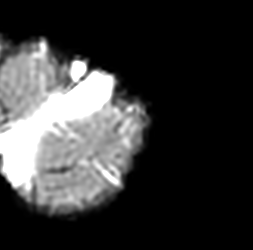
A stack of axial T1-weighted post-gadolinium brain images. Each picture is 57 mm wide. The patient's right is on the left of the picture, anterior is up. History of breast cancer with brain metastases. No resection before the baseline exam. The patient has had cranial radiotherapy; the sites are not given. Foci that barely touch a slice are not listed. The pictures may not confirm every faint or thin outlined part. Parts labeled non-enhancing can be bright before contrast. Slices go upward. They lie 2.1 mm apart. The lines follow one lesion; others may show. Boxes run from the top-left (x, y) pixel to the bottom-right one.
Slice 1: the lesion has no outline here.
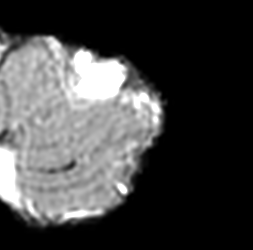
Slice 2: 9 × 7 mm, with a part labeled non-enhancing, box (102, 139) to (139, 168).
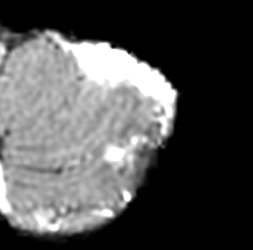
Slice 3: 12 × 7 mm, with a part labeled non-enhancing, box (102, 136) to (149, 167).
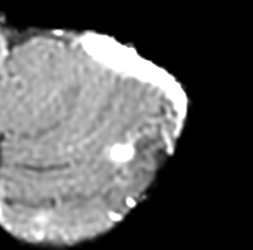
Slice 4: 15 × 9 mm in three parts, parts at box (102, 130) to (134, 168) and box (114, 177) to (127, 186) and box (146, 130) to (155, 136).
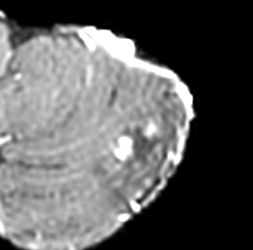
Slice 5: 13 × 10 mm in two parts, parts at box (104, 124) to (133, 161) and box (142, 121) to (158, 136).
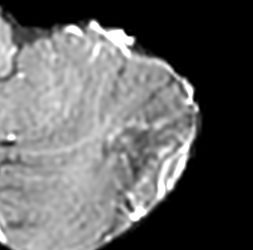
Slice 6: 16 × 12 mm in seven parts, largest parts at box (108, 127) to (124, 142) and box (120, 152) to (130, 167) and box (158, 145) to (172, 158).
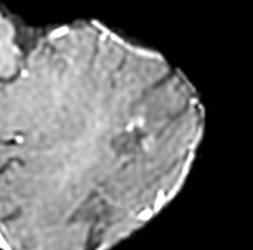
Slice 7: 13 × 11 mm in four parts, largest parts at box (102, 146) to (114, 158) and box (125, 114) to (146, 130) and box (142, 136) to (155, 150).
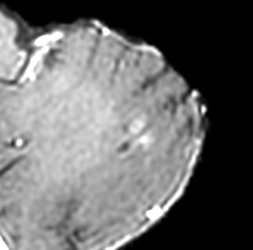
Slice 8: 12 × 9 mm in two parts, parts at box (115, 114) to (155, 160) and box (143, 159) to (149, 167).
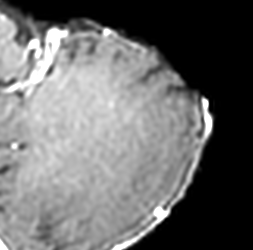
Slice 9: the lesion has no outline here.
- The images show enhancement along the surgical cavity in the left cerebellar hemisphere.
- It extends over 16 mm in the axial plane and 15 mm in height; volume 0.49 mL.
- The part labeled non-enhancing makes up 10% of its volume.